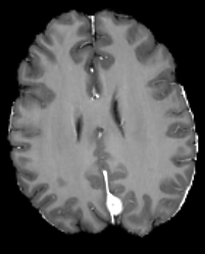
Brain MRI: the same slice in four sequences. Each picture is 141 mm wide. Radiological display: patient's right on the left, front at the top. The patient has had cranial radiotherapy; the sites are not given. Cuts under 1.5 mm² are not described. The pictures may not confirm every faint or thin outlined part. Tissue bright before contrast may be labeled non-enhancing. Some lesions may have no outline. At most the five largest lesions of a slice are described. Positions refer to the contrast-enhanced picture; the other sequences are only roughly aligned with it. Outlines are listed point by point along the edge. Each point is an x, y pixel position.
T1-weighted post-gadolinium image.
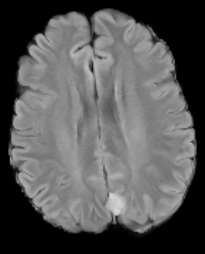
T2 FLAIR image.
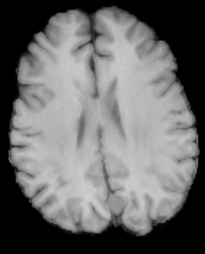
Pre-contrast T1-weighted image.
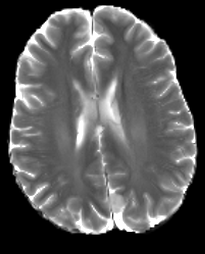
T2-weighted image.
- Three lesions are outlined on this slice.
- Over the right cerebral hemisphere there is a thin, surface-based enhancing metastasis, 9 × 3 mm. It is faint on this slice. Position: outline (42, 215) (45, 215) (46, 217) (49, 218) (49, 220) (51, 222) (52, 222) (52, 224) (49, 222) (47, 222) (47, 221) (42, 217).
- A plaque-like enhancing deposit, 77 mm from end to end in five parts, lies over the left cerebral hemisphere. Location in the picture: largest parts at outline (181, 206) (180, 211) (174, 215) (173, 213) and outline (189, 185) (191, 185) (191, 188) (189, 189) (189, 191) (187, 195) (187, 198) (185, 199) (184, 204) (181, 205) (181, 200) (184, 198) (185, 196) (185, 192) (187, 190) (188, 186) and outline (195, 134) (197, 134) (198, 138) (197, 139) (197, 142) (198, 143) (197, 160) (195, 160).
- A sheet-like enhancing lesion, 30 mm from end to end in two parts, lies over the left cerebral hemisphere. In the picture: parts at outline (182, 88) (184, 88) (185, 90) (185, 94) (187, 95) (187, 99) (189, 102) (188, 104) (189, 105) (189, 108) (191, 109) (191, 112) (188, 111) (188, 106) (187, 104) (185, 103) (185, 98) (184, 97) (184, 94) (182, 93) and outline (191, 113) (192, 114) (193, 115) (194, 115) (194, 121) (195, 122) (195, 130) (194, 127) (193, 126) (192, 126) (192, 116) (191, 115).